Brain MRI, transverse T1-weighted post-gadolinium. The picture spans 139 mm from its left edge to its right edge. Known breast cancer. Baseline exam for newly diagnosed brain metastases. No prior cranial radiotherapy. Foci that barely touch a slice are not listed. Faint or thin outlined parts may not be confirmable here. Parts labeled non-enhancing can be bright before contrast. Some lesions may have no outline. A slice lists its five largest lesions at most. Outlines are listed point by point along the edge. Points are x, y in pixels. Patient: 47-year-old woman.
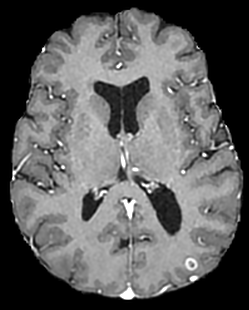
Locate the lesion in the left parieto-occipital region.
Outline 188,257 193,257 198,262 197,269 193,272 188,271 184,265.
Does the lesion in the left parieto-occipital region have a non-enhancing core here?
Yes, a non-enhancing core is outlined in it.
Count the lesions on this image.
One: 9 × 8 mm in the left parieto-occipital region.